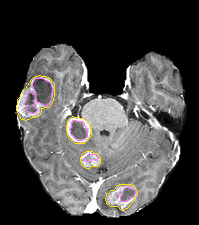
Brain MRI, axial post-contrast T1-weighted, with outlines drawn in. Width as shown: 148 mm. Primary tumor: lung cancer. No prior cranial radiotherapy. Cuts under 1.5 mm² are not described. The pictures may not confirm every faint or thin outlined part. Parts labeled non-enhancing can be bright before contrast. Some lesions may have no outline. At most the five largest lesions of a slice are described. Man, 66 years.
Yellow: tumor; magenta: non-enhancing core.
- Four metastases lie at this level.
- A ring-enhancing metastasis, 37 × 23 mm, lies in the right temporal lobe. It enhances as a rim around a non-enhancing center.
- There is a ring-enhancing lesion near the tentorium on the right, measuring 21 × 18 mm. A rim of enhancement surrounds a non-enhancing core.
- An enhancing metastasis in the right posterior fossa measures 15 × 13 mm. A non-enhancing core lies within it.
- In the left parieto-occipital region there is a ring-enhancing metastasis, 24 × 18 mm. A non-enhancing core lies within it.